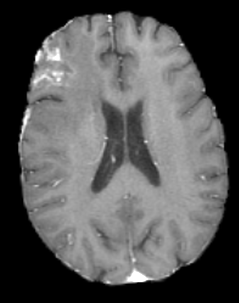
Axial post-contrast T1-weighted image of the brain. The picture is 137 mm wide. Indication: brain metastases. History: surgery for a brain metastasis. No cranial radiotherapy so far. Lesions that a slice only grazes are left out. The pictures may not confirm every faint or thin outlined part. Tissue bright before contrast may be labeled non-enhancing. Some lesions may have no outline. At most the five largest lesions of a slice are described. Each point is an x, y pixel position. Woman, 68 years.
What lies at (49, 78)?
Enhancement along the surgical cavity in the right frontal lobe measures 26 × 19 mm in two parts.